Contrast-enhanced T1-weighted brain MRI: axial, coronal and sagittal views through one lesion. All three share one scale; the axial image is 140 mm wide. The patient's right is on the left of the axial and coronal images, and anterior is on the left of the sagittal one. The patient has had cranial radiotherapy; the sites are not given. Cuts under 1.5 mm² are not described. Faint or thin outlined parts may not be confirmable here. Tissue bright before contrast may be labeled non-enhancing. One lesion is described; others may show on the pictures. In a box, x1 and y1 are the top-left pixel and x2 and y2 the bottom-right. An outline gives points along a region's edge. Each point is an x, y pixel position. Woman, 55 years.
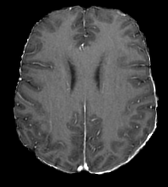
Axial: 112 mm long and up to 3 mm thick, (152, 82).
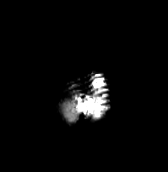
Coronal: 38 × 18 mm, box x1=91 y1=73 x2=110 y2=119.
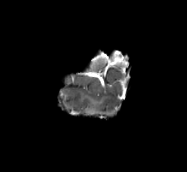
Sagittal: 48 × 46 mm, outline 101,51 108,56 119,51 128,57 126,71 130,71 130,79 121,102 123,93 120,80 126,78 122,63 119,63 118,68 99,66 101,71 108,68 109,74 73,76 85,71 91,60.
Findings: The images show a thin, surface-based enhancing metastasis over the left cerebral hemisphere. It extends over 112 mm in the axial plane and 109 mm in height; volume 15 mL.